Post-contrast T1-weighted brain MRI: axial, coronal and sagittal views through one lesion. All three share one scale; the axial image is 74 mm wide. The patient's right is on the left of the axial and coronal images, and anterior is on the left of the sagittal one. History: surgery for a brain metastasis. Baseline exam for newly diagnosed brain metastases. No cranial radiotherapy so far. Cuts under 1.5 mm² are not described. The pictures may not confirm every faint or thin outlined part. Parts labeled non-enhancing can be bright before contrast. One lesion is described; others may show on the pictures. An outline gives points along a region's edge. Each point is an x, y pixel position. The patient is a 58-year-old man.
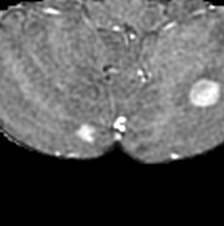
Axial: 6 × 6 mm, outline (84, 125) (94, 126) (94, 138) (90, 142) (81, 141) (77, 135) (80, 126).
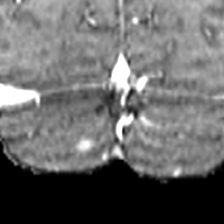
Coronal: 7 × 5 mm, outline (82, 137) (95, 139) (92, 151) (80, 154) (76, 150).
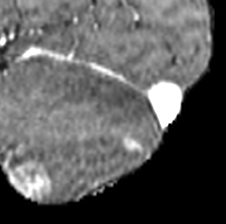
Sagittal: 8 × 5 mm, outline (126, 137) (139, 140) (144, 152) (126, 151) (123, 147).
- The images show a metastasis in the right cerebellar hemisphere.
- It measures 6 × 6 mm in the axial plane and 5 mm in total height, with a volume of 0.10 mL.